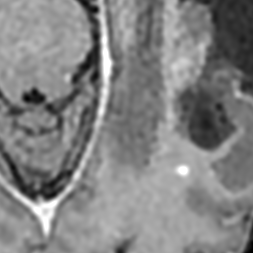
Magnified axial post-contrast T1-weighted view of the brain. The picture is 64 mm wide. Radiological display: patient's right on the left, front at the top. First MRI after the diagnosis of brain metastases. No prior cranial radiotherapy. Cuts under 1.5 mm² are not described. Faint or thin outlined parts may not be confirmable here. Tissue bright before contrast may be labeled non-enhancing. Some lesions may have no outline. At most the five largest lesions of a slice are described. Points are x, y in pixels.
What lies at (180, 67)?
There is enhancing tissue at the cavity margin in the left temporal lobe, measuring 15 × 6 mm in two parts.